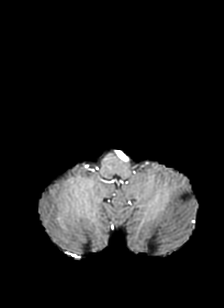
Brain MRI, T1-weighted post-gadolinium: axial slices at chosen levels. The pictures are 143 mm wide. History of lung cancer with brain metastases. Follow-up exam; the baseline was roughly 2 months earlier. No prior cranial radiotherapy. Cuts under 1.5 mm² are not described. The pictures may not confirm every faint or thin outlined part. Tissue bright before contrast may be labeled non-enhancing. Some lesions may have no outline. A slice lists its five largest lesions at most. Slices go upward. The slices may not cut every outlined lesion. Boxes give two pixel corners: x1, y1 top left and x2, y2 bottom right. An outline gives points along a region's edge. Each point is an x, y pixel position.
Slice 1: No metastasis recorded here.
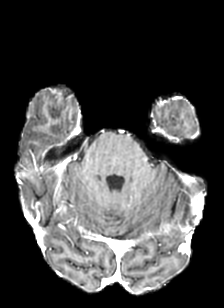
Slice 2: No metastasis recorded here.
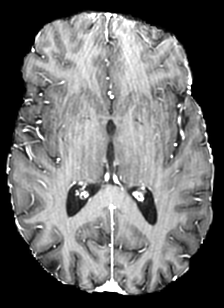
Slice 3: No lesion marked on this slice.
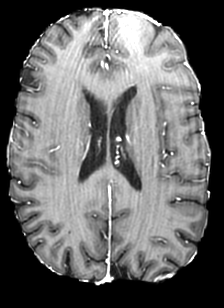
Slice 4: No metastasis is outlined at this level.
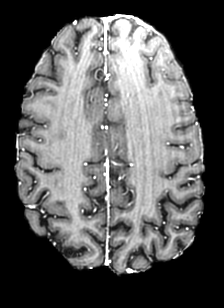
Slice 5: No metastasis recorded here.
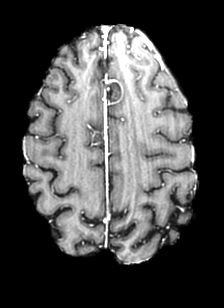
Slice 6: Enhancing nodule in the right parietal lobe, 2 mm.
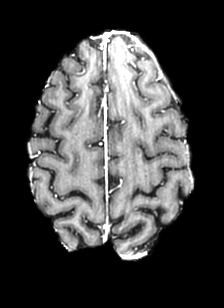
Slice 7: Enhancing metastasis in the left frontal lobe, 2 mm.
Findings: The exam shows two outlined metastases, 0.009 mL in all. The largest by volume lies in the right parietal lobe and measures 2 mm.
Impression: Multiple brain metastases.